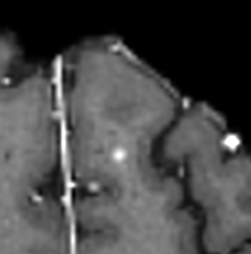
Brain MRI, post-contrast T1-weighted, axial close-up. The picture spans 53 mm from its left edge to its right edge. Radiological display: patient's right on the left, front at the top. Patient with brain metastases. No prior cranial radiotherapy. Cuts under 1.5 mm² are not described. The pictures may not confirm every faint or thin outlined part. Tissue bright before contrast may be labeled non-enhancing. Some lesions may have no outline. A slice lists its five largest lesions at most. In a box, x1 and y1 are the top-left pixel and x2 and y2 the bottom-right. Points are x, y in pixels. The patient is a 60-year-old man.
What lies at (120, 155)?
In the left frontal lobe there is an enhancing metastasis, 4 mm.
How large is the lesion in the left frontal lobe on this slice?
About 4 mm.
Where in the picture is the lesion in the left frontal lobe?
Box x1=114 y1=146 x2=128 y2=164.